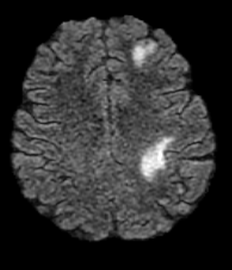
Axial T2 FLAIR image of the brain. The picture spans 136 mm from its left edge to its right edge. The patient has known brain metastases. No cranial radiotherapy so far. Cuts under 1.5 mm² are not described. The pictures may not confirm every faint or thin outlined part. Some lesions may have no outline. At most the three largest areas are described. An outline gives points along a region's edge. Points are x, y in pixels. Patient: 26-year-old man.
{"edema 1": "32 × 19 mm; outline 161,136 176,137 168,149 168,166 164,172 159,172 153,181 146,182 138,171 139,153 147,144", "edema 2": "17 × 12 mm in the left frontal lobe; outline 139,42 153,42 156,45 156,51 149,57 142,68 138,68 131,58 135,44, except outline 143,50 148,51 149,56 142,56"}